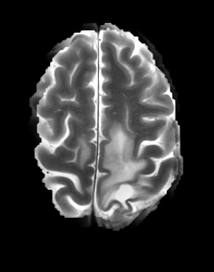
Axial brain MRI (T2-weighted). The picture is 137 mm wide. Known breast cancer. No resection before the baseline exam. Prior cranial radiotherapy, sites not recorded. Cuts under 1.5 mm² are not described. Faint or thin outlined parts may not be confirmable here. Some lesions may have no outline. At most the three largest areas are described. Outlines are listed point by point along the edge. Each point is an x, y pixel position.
Edema of 17 × 6 mm is seen at this level, with no outlined lesion in it. Extent of the bright signal: outline 81,140 89,146 89,155 82,166 79,164 79,142.